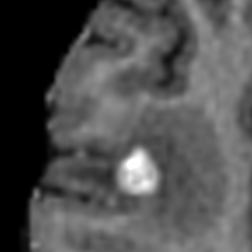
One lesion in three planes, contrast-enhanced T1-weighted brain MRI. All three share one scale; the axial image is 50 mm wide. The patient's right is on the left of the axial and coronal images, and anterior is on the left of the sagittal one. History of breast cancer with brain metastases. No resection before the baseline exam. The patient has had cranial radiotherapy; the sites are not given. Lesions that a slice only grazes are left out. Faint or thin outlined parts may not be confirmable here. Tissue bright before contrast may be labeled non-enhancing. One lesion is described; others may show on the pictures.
Axial: 11 × 10 mm.
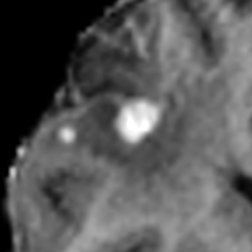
Coronal: 12 × 9 mm.
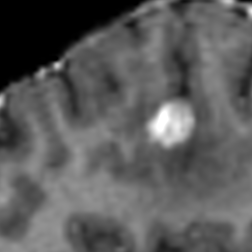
Sagittal: 12 × 10 mm.
There is an enhancing metastasis in the right frontal lobe. It measures 11 × 10 mm in the axial plane and 11 mm in total height, with a volume of 0.53 mL.